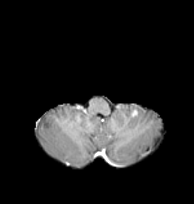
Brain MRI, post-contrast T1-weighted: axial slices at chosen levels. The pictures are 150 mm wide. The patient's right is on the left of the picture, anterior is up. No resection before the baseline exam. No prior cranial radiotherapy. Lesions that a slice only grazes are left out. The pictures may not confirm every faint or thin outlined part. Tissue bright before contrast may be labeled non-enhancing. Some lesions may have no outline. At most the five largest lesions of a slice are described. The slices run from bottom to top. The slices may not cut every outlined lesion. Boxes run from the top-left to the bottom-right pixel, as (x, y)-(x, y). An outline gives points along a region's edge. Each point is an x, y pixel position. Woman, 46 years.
Slice 1: Enhancing metastasis in the left cerebellar hemisphere, 7 × 6 mm, box (132, 108)-(138, 117).
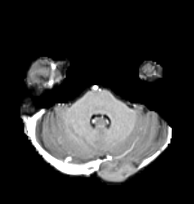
Slice 2: Poorly enhancing lesion in the left cerebellar hemisphere, 2 mm, box (140, 127)-(143, 130).
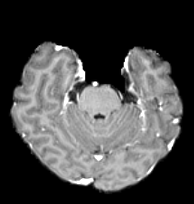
Slice 3: Enhancing lesion near the tentorium on the left, 5 mm, box (156, 132)-(160, 137).
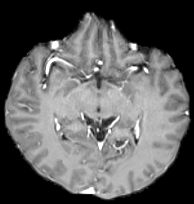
Slice 4: No lesion marked on this slice.
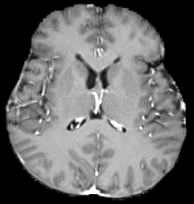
Slice 5: No lesion marked on this slice.
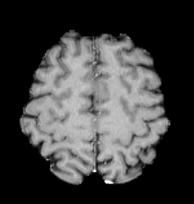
Slice 6: No metastasis recorded here.
Findings: The exam shows three outlined metastases, 0.13 mL in all. The largest by volume, 7 × 6 mm, is in the left cerebellar hemisphere.
Impression: Multiple brain metastases.